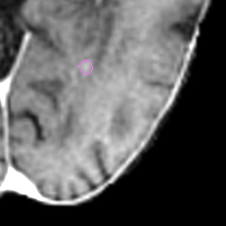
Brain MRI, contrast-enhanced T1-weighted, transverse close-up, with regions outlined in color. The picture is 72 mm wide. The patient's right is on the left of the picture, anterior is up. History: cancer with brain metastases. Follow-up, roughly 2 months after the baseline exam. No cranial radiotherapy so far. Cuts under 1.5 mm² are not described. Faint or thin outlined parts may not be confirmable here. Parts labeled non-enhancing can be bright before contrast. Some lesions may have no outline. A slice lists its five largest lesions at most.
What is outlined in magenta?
There is a lesion in the left parieto-occipital region, measuring 4 mm. Its enhancement is faint at this level.